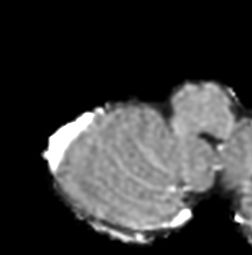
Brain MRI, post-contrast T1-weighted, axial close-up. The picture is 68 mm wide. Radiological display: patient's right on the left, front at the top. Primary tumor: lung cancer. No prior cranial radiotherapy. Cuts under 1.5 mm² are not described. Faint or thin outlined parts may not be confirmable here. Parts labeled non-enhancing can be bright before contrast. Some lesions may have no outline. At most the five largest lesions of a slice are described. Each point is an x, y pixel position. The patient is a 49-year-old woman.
A metastasis in the right medial cerebellum measures 3 mm. Position: (170, 189).